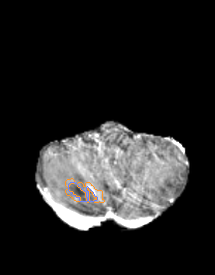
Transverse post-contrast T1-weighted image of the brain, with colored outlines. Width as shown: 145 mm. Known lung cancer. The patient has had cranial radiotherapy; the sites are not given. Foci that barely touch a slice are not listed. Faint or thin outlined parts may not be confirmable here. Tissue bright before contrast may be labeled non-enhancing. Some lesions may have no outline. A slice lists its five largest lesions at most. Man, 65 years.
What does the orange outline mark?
Enhancing tissue at the cavity margin, 29 × 15 mm in three parts, lies in the right cerebellar hemisphere.
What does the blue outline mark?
There is a surgical cavity in the right cerebellar hemisphere, 16 × 7 mm on this slice.